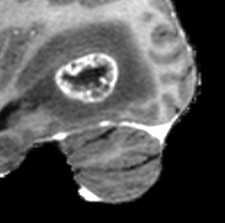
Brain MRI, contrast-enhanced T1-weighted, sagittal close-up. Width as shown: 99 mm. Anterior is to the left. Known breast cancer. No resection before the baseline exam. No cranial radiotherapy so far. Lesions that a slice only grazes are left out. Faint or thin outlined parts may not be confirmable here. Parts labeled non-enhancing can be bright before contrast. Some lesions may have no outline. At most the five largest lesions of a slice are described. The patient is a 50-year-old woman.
Findings: A ring-enhancing lesion in the right cerebral hemisphere measures 29 × 23 mm. It is ring-enhancing.
Impression: Ring-enhancing metastasis in the right cerebral hemisphere.